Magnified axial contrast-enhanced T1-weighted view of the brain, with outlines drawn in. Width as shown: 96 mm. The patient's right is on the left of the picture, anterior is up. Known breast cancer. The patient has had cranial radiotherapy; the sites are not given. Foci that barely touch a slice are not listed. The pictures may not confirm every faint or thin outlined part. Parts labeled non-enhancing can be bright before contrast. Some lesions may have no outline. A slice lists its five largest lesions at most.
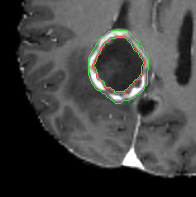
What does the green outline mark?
Enhancement along the surgical cavity in the right cerebral hemisphere measures 36 mm long and up to 6 mm thick.
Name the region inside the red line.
A resection cavity of 28 × 25 mm lies in the right cerebral hemisphere.